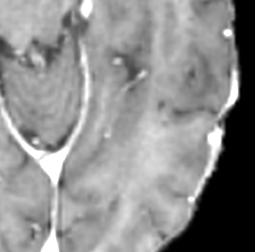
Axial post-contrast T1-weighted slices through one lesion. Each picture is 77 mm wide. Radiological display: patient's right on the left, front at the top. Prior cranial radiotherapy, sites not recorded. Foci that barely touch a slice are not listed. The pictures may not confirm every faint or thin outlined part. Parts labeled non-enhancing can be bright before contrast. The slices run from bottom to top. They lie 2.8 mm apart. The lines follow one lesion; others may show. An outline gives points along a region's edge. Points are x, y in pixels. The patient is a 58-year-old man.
Slice 1: the lesion has no outline here.
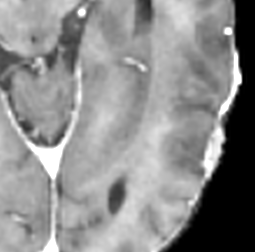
Slice 2: 7 × 7 mm, faint, outline 192,76 209,84 209,90 204,91 202,97 188,96.
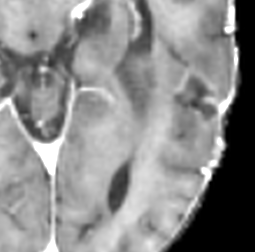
Slice 3: 14 × 12 mm in two parts, faint, parts at outline 189,67 209,74 219,85 219,105 217,107 203,106 209,100 206,97 209,93 205,90 204,85 193,77 191,78 188,85 189,88 195,91 195,97 190,102 174,94 174,89 179,85 181,75 and outline 192,106 197,107 201,113 200,114 197,114 194,112 189,111 188,108.
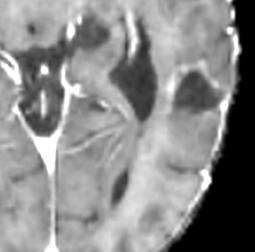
Slice 4: 20 mm long and up to 4 mm thick, outline 196,60 208,60 226,85 228,106 210,121 182,118 165,97 165,82 174,68, leaving out outline 189,72 201,74 215,90 221,92 221,100 213,111 191,113 182,106 174,105 174,93 182,77.
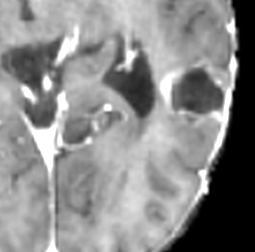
Slice 5: 23 mm long and up to 4 mm thick, outline 203,58 225,74 230,97 225,118 193,128 193,119 182,125 165,111 158,82 173,67, leaving out outline 197,67 203,67 210,76 218,77 226,102 220,111 193,111 183,118 172,105 172,85.
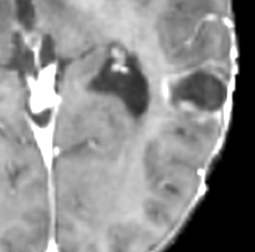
Slice 6: 23 mm long and up to 4 mm thick, outline 210,58 219,61 225,76 211,69 208,72 197,72 183,77 172,86 172,102 183,111 200,118 204,111 220,110 226,101 227,85 230,97 226,117 220,121 211,121 209,125 196,125 187,116 182,118 179,114 166,111 160,103 158,94 160,78 179,71 182,67 200,64.
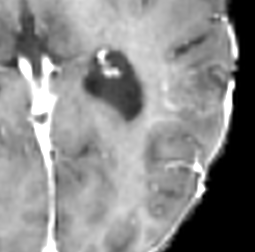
Slice 7: 20 × 19 mm, faint, outline 213,61 214,74 206,67 205,72 209,74 209,80 199,75 198,88 204,93 211,88 212,82 217,83 219,77 224,83 219,85 221,89 219,98 228,92 228,106 211,114 209,118 196,118 195,113 187,109 168,111 165,106 165,84 172,83 182,74 196,71.
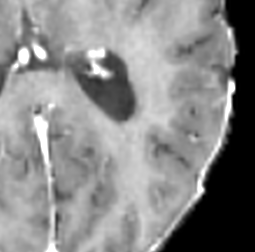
Slice 8: 5 × 4 mm, faint, outline 213,74 219,76 218,88 206,88 205,84 211,80.
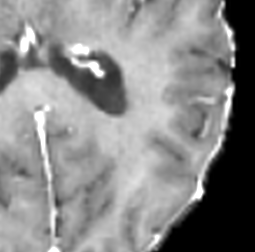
Slice 9: the lesion has no outline here.
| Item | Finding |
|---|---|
| Lesion | enhancing tissue at the cavity margin in the left temporal lobe |
| Size | 23 mm in the axial plane and 18 mm in height, 1.9 mL |